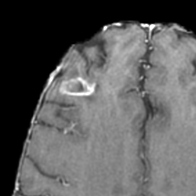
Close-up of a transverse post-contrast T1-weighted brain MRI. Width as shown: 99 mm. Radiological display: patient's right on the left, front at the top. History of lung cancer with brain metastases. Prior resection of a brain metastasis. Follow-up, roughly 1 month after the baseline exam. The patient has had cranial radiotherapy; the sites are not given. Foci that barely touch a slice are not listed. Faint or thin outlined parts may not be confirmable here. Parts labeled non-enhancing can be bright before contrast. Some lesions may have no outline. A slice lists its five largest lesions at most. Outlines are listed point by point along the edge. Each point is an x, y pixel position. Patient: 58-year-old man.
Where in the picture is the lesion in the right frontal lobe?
Outline (76, 76) (81, 76) (92, 84) (95, 84) (95, 91) (92, 95) (72, 97) (61, 94) (59, 91) (61, 81) (63, 79) (72, 79), with a gap at outline (76, 82) (80, 82) (86, 87) (87, 91) (69, 91) (68, 88) (70, 88).
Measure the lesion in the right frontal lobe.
About 18 mm long and up to 5 mm thick.